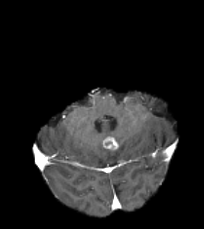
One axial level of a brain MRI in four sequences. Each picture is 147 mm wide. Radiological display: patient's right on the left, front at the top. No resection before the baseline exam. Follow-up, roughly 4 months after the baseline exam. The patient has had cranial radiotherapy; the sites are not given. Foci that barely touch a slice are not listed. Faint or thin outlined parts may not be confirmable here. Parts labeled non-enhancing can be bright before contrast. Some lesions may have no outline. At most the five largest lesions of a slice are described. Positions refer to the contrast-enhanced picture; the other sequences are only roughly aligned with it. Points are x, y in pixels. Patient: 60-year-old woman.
T1-weighted post-gadolinium image.
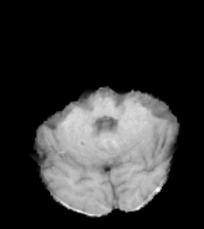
Pre-contrast T1-weighted image.
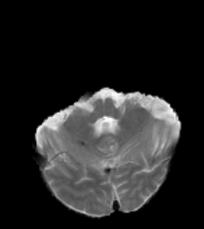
T2-weighted image.
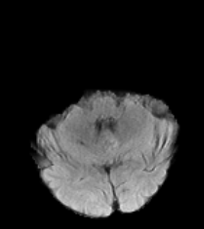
T2 FLAIR image.
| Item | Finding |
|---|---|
| Lesion 1 | metastatic lesion in the cerebellum near the midline, 14 × 10 mm, non-enhancing center; (109, 142) |